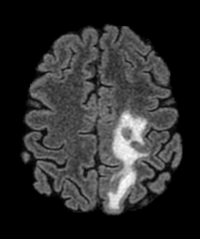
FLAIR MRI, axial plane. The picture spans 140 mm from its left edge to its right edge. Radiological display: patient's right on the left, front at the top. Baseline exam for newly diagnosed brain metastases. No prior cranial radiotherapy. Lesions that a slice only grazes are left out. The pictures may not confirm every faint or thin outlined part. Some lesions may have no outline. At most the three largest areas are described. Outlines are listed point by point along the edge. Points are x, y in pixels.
A lesion of 11 × 9 mm in the left frontoparietal region has surrounding bright signal, in keeping with edema, over 72 × 28 mm. Extent of the bright signal: outline (125, 110) (147, 119) (148, 125) (144, 133) (145, 145) (139, 148) (149, 155) (135, 163) (137, 180) (124, 198) (119, 211) (110, 211) (107, 206) (108, 190) (115, 186) (112, 184) (112, 177) (123, 167) (112, 154) (112, 136) (119, 117), leaving out outline (125, 127) (132, 128) (134, 133) (134, 137) (130, 141) (125, 141) (122, 138) (122, 129).